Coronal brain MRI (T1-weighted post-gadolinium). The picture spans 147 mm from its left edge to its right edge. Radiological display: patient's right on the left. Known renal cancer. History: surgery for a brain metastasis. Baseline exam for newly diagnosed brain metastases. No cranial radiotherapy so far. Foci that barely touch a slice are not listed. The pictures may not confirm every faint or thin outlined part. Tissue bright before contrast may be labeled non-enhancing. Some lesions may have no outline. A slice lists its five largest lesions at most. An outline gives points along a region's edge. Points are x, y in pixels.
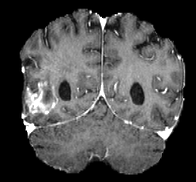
Findings: A resection cavity of 29 × 25 mm lies in the right cerebral hemisphere. Position: outline 48,85 52,86 55,97 55,114 46,114 42,116 41,113 40,116 37,114 34,116 35,114 31,109 33,108 27,105 27,86 30,86 30,90 33,92 34,96 36,97 42,88. There is enhancement along the surgical cavity in the right cerebral hemisphere, measuring 27 × 22 mm in two parts. In the picture: parts at outline 28,105 33,108 32,110 34,114 30,113 30,110 28,109 and outline 44,81 47,81 50,84 55,86 56,93 59,98 58,105 55,106 55,98 50,85 45,86 42,89 42,91 39,93 38,96 34,97 34,93 37,90 38,83.
Impression: Enhancement along the surgical cavity in the right cerebral hemisphere.